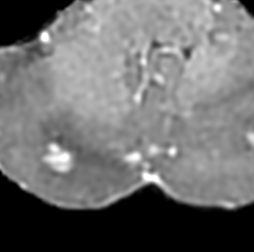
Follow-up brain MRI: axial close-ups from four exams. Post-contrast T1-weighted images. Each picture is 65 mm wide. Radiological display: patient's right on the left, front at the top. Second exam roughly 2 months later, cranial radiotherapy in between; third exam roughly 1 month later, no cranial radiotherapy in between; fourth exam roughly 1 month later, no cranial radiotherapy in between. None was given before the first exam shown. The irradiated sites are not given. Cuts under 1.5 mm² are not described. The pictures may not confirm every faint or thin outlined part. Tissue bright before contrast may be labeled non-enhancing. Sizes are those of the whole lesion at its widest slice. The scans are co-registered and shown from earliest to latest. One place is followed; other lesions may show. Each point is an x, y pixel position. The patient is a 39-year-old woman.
First exam: 3 mm, 0.01 mL, (153, 150).
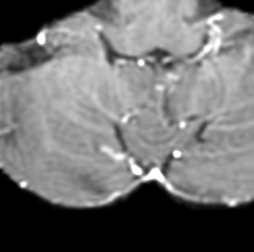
Second exam: no lesion outlined at this place.
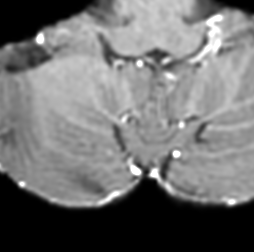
Third exam: no lesion outlined at this place.
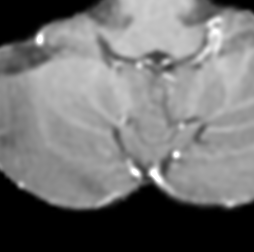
Fourth exam: no lesion outlined at this place.
Target: a lesion in the cerebellum near the midline. On the second exam, it has no outline now; it measured 3 mm. On the third exam, it still has no outline. On the fourth exam, it still has no outline.